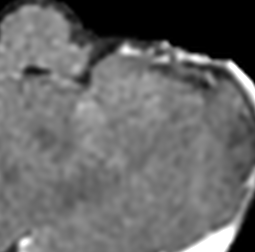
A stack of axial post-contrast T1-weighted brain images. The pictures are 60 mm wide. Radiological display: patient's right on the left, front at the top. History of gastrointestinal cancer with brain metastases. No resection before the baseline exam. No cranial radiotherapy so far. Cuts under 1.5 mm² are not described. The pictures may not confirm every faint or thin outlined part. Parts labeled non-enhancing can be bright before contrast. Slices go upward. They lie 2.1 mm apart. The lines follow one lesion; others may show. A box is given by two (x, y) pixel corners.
Slice 1: the lesion has no outline here.
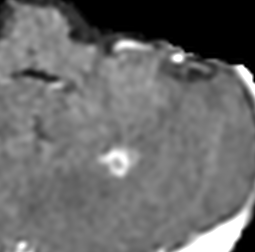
Slice 2: 9 × 8 mm, box (100, 145)-(137, 178).
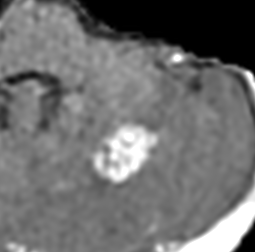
Slice 3: 17 × 13 mm, box (91, 122)-(158, 182).
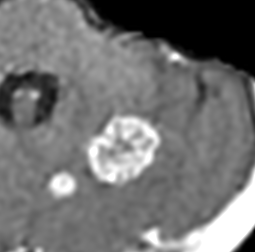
Slice 4: 19 × 15 mm, box (85, 115)-(161, 185).
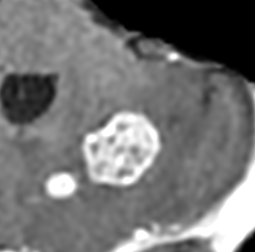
Slice 5: 20 × 16 mm, box (80, 109)-(161, 188).
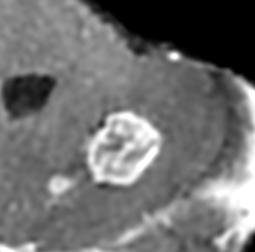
Slice 6: 20 × 17 mm, with a non-enhancing core, box (85, 109)-(167, 188).
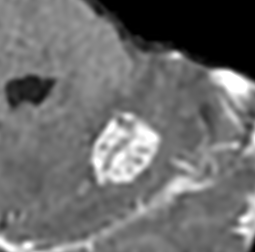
Slice 7: 19 × 15 mm, box (91, 111)-(161, 187).
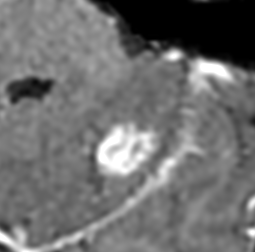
Slice 8: 16 × 13 mm, box (97, 121)-(158, 179).
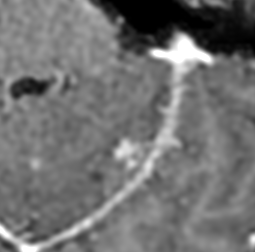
Slice 9: 8 × 6 mm, box (115, 136)-(139, 169).
The images show an enhancing lesion in the left posterior fossa. It measures 20 × 17 mm in the axial plane and 17 mm in total height, with a volume of 2.7 mL. About 9% of the lesion does not enhance.